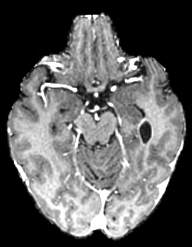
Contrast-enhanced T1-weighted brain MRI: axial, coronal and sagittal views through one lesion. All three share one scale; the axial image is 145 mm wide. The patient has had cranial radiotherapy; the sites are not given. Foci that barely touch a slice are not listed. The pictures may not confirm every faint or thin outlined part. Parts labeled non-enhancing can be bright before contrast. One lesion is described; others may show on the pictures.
Axial: 23 × 14 mm.
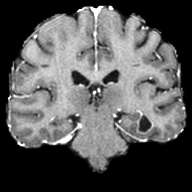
Coronal: 16 × 14 mm.
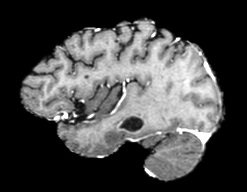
Sagittal: 23 × 16 mm, faint.
There is a ring-enhancing metastasis in the left temporal lobe. Overall size: 23 × 14 mm axially, 15 mm craniocaudally; volume 2.3 mL. The non-enhancing core makes up 37% of its volume.